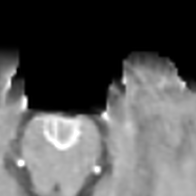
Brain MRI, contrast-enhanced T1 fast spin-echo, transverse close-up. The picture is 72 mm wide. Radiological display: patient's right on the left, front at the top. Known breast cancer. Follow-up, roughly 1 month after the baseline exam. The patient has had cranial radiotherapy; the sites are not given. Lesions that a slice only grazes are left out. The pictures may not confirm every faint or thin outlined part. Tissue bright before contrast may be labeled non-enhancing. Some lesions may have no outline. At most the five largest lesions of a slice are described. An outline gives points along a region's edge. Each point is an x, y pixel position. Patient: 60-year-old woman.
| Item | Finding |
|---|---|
| Lesion 1 | centrally non-enhancing metastasis in the brainstem, 16 × 13 mm, rim-enhancing; outline 47,114 73,114 79,118 82,121 82,139 75,145 56,145 46,139 43,120 |